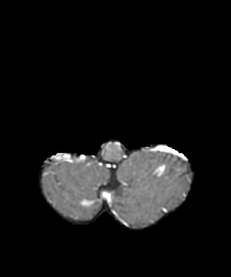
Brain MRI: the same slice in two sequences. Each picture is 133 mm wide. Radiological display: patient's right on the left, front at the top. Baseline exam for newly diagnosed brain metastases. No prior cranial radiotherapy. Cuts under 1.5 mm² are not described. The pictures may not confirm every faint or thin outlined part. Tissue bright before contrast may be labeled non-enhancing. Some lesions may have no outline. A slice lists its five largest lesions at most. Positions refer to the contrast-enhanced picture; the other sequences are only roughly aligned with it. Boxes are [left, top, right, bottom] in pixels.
Post-contrast T1-weighted image.
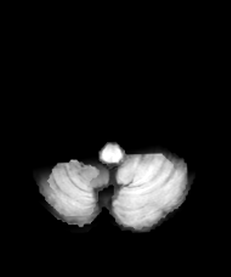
Unenhanced T1-weighted image.
- Two metastases lie at this level.
- A metastasis in the right cerebellar hemisphere measures 9 × 5 mm. In the picture: box [79, 199, 95, 207].
- There is a metastasis in the left cerebellar hemisphere, measuring 10 × 6 mm. Position: box [153, 163, 166, 177].